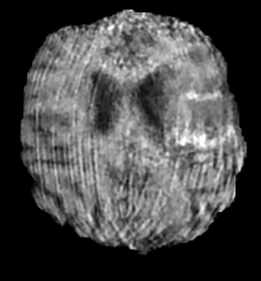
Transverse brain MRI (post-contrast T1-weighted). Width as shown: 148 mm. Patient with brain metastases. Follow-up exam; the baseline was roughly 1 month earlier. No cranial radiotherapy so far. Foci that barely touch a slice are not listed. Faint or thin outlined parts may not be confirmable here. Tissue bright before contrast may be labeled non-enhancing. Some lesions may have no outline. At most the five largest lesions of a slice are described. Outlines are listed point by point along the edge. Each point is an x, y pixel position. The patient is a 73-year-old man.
- Postoperative cavity in the left frontal lobe, 31 × 25 mm. Position: outline (219, 95) (227, 105) (228, 131) (221, 139) (208, 142) (203, 133) (191, 130) (184, 116) (185, 100) (213, 98).
- There is enhancing tissue at the cavity margin in the left frontal lobe, measuring 37 × 37 mm in three parts. Position: parts at outline (185, 118) (189, 120) (189, 125) (194, 132) (204, 133) (208, 141) (223, 137) (223, 144) (212, 149) (197, 149) (190, 144) (186, 146) (175, 144) (174, 128) (177, 121) and outline (188, 91) (194, 91) (200, 96) (215, 94) (218, 95) (213, 99) (186, 100) (183, 112) (178, 108) (177, 101) (181, 95) (185, 94) and outline (229, 126) (235, 130) (232, 137) (226, 135).